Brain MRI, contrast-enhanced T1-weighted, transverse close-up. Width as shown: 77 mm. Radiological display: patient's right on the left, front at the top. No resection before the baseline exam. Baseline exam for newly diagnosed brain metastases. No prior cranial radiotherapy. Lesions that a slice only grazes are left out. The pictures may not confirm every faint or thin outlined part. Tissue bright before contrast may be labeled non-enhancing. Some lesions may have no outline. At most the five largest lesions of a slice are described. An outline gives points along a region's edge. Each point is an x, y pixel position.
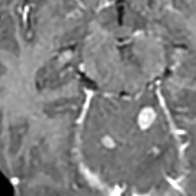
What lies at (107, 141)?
A metastasis in the right medial cerebellum measures 6 × 4 mm.
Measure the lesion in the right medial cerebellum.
About 6 × 4 mm.
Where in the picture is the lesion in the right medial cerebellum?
Outline 102,137 110,136 116,147 106,148.